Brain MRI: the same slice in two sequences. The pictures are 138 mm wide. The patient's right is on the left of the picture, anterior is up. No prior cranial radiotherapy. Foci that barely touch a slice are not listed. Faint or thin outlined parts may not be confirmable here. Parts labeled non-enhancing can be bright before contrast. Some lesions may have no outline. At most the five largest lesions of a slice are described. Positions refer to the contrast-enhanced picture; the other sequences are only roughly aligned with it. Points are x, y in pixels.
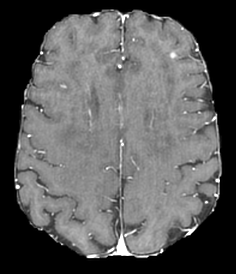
Contrast-enhanced T1-weighted image.
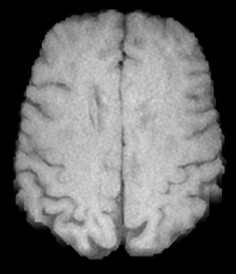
Unenhanced T1-weighted image.
In the left frontal lobe there is an enhancing nodule, 6 × 5 mm. Position: (172, 55).